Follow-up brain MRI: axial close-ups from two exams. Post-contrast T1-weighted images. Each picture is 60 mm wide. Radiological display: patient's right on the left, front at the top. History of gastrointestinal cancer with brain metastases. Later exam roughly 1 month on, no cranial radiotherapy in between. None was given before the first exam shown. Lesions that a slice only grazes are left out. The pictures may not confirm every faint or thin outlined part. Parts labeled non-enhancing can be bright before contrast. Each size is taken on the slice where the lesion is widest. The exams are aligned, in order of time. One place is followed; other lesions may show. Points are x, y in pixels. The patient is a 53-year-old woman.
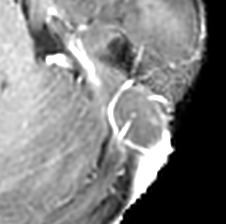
First exam: 3 mm, 0.009 mL, (154, 121).
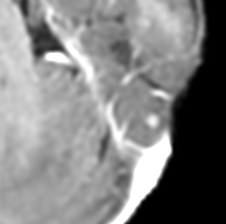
Second exam: 4 mm, 0.02 mL, (152, 120).
Findings: A lesion in the left temporal lobe is followed. On the second exam, it measures 4 mm, previously 3 mm (volume 0.009 to 0.02 mL).